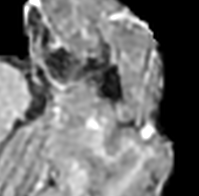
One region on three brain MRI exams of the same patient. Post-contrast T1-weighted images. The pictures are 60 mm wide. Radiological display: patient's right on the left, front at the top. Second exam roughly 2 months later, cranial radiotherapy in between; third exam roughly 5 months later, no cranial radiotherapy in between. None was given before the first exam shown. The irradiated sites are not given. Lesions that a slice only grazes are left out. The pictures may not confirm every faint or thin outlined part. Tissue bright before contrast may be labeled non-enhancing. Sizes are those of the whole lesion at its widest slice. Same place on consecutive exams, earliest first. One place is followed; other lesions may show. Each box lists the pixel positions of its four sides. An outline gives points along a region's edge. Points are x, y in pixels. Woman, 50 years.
First exam: 6 × 4 mm, 0.04 mL, outline (90, 116) (104, 128) (104, 132) (86, 128) (86, 121).
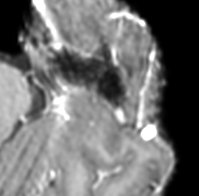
Second exam: 2 mm, 0.004 mL, faint, box left=89, top=121, right=94, bottom=127.
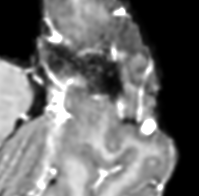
Third exam: no lesion outlined at this place.
A lesion in the left temporal lobe is followed. On the second exam, it is smaller: 2 mm, previously 6 mm (volume 0.04 to 0.004 mL). On the third exam, it is not outlined any more (2 mm before).